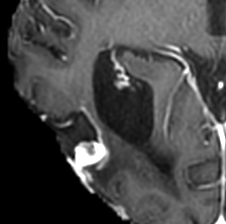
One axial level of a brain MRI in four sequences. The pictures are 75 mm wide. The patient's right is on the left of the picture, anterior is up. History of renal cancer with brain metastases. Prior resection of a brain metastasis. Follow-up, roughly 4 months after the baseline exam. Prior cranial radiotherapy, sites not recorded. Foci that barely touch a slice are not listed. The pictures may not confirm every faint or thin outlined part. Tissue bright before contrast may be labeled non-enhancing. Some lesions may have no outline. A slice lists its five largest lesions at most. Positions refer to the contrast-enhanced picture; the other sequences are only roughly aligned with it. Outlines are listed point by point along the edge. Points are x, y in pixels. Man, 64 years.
T1-weighted post-gadolinium image.
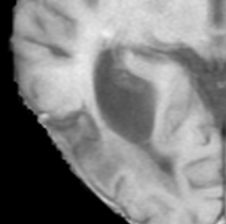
Pre-contrast T1-weighted image.
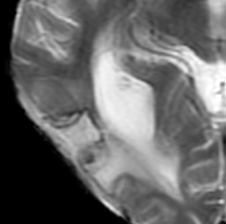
T2-weighted image.
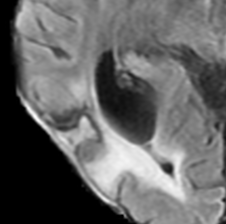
FLAIR image.
- There is a surgical cavity in the right cerebral hemisphere, 18 × 16 mm on this slice. T2/FLAIR-bright signal of 41 × 28 mm, edema or treatment change, borders it. Position: outline 74,111 84,112 96,130 97,139 89,143 81,141 74,148 72,159 63,153 62,148 56,142 54,128 45,121 49,115 55,115 60,119.
- Enhancement along the surgical cavity, 25 × 18 mm in two parts, lies in the right cerebral hemisphere. The bright signal around the cavity reaches it. In the picture: parts at outline 68,121 71,121 70,125 64,128 57,128 56,125 57,124 64,124 and outline 82,106 101,125 105,143 111,150 111,157 102,169 97,170 92,166 86,170 90,173 90,182 82,174 81,168 73,163 73,148 80,141 89,142 96,139 96,132 86,119.